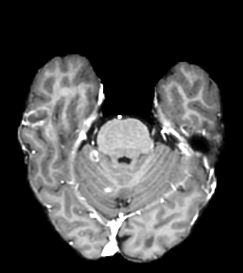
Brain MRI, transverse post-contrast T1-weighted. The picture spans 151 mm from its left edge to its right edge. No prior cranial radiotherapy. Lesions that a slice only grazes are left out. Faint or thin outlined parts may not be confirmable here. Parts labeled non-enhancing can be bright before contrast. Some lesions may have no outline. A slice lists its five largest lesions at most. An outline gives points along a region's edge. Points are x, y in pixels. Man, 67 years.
{"lesion 1": "metastatic lesion in the right temporal lobe, 18 × 13 mm, rim-enhancing; outline 42,106 47,107 50,112 50,115 47,117 47,122 42,127 37,127 35,129 26,126 25,113 36,111", "lesion 2": "metastasis near the tentorium on the right, 8 × 6 mm, with a part labeled non-enhancing; outline 93,150 98,151 98,163 93,162 89,158 89,153", "lesion 3": "metastasis in the right medial cerebellum, 5 × 4 mm; outline 107,187 112,189 111,193 105,193 104,189", "lesion 4": "metastatic lesion in the left occipital lobe, 9 × 6 mm; outline 151,236 155,236 155,240 152,246 147,248 143,244 145,239 148,239"}